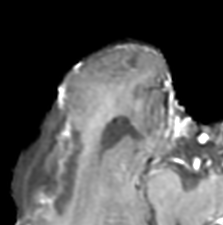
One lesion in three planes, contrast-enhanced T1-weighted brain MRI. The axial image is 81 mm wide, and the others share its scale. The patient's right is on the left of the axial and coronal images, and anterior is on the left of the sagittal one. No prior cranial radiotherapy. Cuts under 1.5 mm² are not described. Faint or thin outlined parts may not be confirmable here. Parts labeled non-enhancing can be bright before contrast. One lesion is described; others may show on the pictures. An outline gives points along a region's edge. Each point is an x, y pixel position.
Axial: 8 × 4 mm, outline (68, 118) (71, 120) (71, 136) (67, 139) (60, 137) (60, 133).
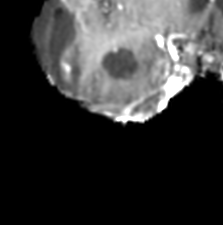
Coronal: 5 × 3 mm, outline (61, 61) (68, 63) (71, 67) (71, 71) (69, 73) (63, 71) (61, 68) (60, 66).
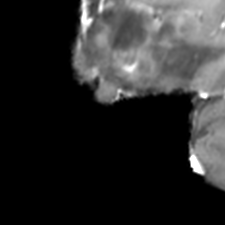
Sagittal: 7 × 4 mm, outline (132, 63) (138, 63) (139, 66) (137, 67) (133, 71) (132, 73) (128, 73) (125, 71) (122, 71) (119, 67) (119, 65) (129, 65).
The images show enhancement along the surgical cavity in the right temporal lobe. It extends over 8 mm in the axial plane and 4 mm in height; volume 0.04 mL.